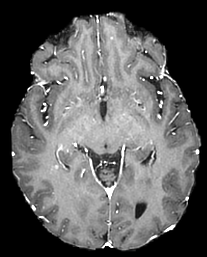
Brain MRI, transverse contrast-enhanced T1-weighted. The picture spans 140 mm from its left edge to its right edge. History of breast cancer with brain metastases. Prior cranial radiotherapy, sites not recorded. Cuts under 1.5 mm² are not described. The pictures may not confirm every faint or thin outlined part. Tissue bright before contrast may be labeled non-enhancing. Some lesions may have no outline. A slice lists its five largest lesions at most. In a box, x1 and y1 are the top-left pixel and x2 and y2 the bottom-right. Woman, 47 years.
Findings: There is an enhancing metastasis in the right cerebral hemisphere, measuring 6 × 3 mm in two parts. Location in the picture: parts at box x1=51 y1=168 x2=53 y2=170 and box x1=54 y1=165 x2=59 y2=169. A poorly enhancing lesion in the right temporo-occipital region measures 2 mm. In the picture: box x1=52 y1=192 x2=54 y2=194. In the left frontal lobe there is a metastasis, 2 mm. In the picture: box x1=111 y1=36 x2=113 y2=39.
Impression: Multiple brain metastases.